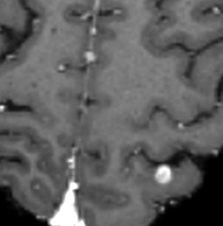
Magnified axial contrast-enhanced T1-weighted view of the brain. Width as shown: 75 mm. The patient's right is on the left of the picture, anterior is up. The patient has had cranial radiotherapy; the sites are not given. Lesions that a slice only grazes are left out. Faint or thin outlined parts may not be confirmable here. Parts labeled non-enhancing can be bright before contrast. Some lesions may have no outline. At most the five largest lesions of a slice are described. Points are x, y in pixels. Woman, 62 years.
- A metastasis in the left parietal lobe measures 8 × 7 mm. In the picture: (163, 174).